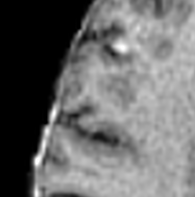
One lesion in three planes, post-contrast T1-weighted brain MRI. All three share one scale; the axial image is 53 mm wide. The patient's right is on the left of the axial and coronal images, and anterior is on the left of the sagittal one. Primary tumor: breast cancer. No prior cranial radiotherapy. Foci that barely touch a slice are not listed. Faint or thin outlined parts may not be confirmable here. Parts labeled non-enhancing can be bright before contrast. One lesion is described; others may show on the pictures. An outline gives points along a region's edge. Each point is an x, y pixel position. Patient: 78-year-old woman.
Axial: 5 × 4 mm, outline 114,39 123,39 130,52 114,54.
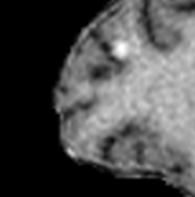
Coronal: 6 × 5 mm, outline 115,39 131,45 123,59 113,58.
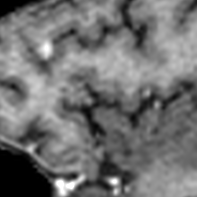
Sagittal: 5 × 5 mm, outline 40,39 54,40 51,57 39,54.
There is a metastasis in the right frontal lobe. It measures 5 × 4 mm in the axial plane and 5 mm in total height, with a volume of 0.04 mL.